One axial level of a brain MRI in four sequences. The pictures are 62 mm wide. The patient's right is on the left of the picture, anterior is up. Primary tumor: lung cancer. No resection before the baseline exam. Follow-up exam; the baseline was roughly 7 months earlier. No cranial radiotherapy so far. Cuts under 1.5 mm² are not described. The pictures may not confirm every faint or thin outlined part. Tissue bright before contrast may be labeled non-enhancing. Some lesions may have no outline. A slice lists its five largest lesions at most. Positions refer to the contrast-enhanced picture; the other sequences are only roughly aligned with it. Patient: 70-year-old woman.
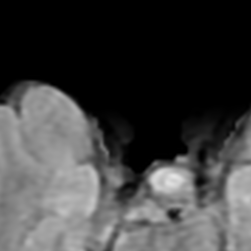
FLAIR image.
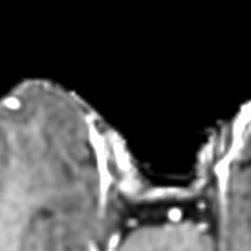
Contrast-enhanced T1-weighted image.
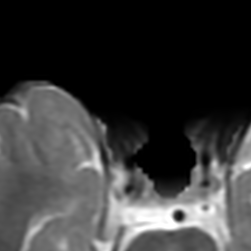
T2-weighted image.
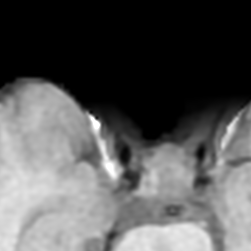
Unenhanced T1-weighted image.
A plaque-like enhancing deposit, 13 mm long and up to 4 mm thick, lies near the midline.